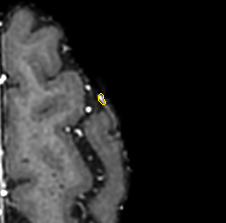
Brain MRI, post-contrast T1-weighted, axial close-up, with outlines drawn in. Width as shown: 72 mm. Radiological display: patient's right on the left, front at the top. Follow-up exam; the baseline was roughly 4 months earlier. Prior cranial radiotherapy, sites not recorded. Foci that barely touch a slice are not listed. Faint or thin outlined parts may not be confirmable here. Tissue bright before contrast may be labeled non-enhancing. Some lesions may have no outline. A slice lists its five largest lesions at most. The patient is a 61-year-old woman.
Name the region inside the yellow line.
An enhancing metastasis in the left frontal region measures 3 mm.